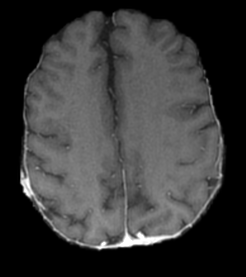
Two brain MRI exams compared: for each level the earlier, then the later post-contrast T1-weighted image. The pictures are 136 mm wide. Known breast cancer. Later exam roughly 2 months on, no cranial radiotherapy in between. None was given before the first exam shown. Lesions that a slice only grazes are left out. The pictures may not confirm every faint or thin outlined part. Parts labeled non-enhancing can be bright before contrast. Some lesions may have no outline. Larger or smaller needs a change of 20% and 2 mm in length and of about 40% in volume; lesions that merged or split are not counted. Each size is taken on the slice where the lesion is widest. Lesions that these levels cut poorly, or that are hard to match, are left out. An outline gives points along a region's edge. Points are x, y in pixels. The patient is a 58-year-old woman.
Level 1, earlier: lesion over the right parietal region, 28 mm, outline 24,154 27,156 25,160 27,162 30,186 38,202 33,197 31,200 27,197 21,184 20,172 24,173 24,178 26,178 26,173 24,169.
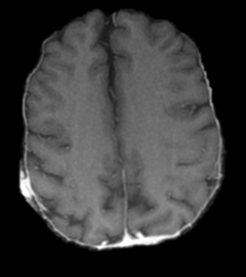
Level 1, later: the lesion over the right parietal region measures 20 mm against 28 mm before (volume 0.66 to 1.0 mL), outline 20,169 23,169 25,176 27,178 30,178 32,189 36,193 32,198 31,203 27,201 20,190.
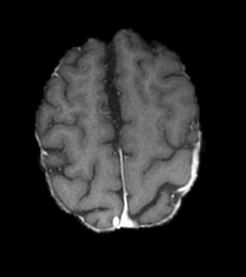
Level 2, earlier: lesion over the left frontoparietal region, 29 mm, outline 199,142 199,163 196,170 196,179 190,190 187,193 183,193 180,191 180,188 184,186 191,178 192,153 195,144.
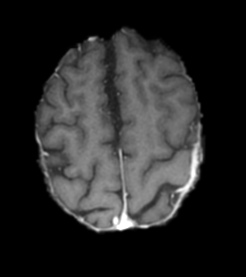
Level 2, later: the lesion over the left frontoparietal region measures 35 mm, previously 29 mm (volume 1.2 to 1.9 mL), outline 195,146 198,146 199,162 196,170 196,177 190,190 184,195 184,186 190,180 191,176 192,151.
Outlined metastases on the whole exam: two earlier, two now. Their total volume went from 1.8 to 2.9 mL.